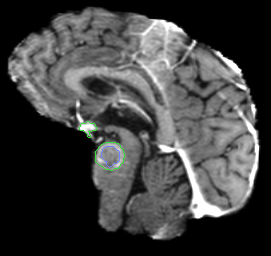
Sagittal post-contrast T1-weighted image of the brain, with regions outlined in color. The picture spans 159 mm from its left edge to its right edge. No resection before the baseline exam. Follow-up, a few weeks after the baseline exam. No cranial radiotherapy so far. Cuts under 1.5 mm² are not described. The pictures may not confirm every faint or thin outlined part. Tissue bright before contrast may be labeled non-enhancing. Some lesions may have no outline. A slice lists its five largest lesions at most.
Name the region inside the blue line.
The non-enhancing core, 12 × 11 mm.
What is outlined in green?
Over the paramedian frontal region there is a sheet-like enhancing lesion, 10 × 9 mm. A centrally non-enhancing metastasis in the brainstem measures 17 × 17 mm. A rim of enhancement surrounds a non-enhancing core.